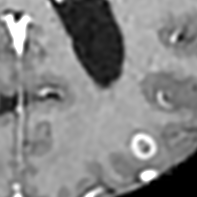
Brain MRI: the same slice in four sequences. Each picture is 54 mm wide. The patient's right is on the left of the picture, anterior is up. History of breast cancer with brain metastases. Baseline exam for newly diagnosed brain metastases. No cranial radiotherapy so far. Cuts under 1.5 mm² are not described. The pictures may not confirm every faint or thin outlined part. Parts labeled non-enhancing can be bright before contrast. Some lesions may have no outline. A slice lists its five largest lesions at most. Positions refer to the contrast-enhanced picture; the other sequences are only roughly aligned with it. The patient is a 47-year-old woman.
T1-weighted post-gadolinium image.
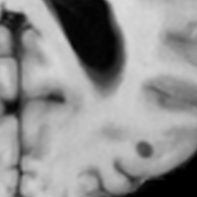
Pre-contrast T1-weighted image.
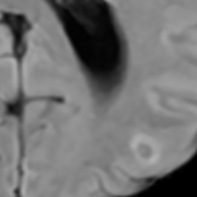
FLAIR image.
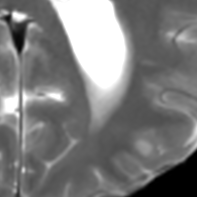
T2-weighted image.
An enhancing metastasis, 8 × 8 mm, lies in the left parieto-occipital region. A non-enhancing core lies within it. T2/FLAIR-bright signal of 8 × 4 mm, in keeping with edema, is outlined beside it.